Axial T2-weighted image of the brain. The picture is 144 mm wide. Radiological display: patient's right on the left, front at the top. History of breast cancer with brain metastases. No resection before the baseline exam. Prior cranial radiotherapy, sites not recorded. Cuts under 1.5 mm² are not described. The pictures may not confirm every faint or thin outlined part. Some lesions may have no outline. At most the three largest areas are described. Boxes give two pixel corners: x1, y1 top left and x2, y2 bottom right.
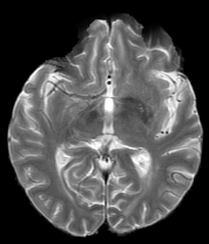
- An area of bright signal 15 × 7 mm across, edema or treatment change, touches no outlined lesion on this slice. Extent of the bright signal: box x1=121 y1=200 x2=137 y2=218.
- An area of bright signal 5 mm across, edema or treatment change, touches no outlined lesion on this slice. Extent of the bright signal: box x1=123 y1=220 x2=128 y2=226.